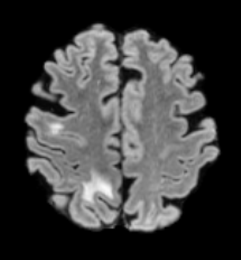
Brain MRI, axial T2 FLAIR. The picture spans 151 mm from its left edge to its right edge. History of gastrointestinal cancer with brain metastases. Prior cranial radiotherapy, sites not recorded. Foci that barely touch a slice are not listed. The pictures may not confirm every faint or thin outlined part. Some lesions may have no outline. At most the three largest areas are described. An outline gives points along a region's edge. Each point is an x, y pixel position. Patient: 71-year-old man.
{"edema 1": "24 × 22 mm; outline (91, 169) (96, 169) (98, 172) (104, 173) (109, 177) (112, 183) (113, 190) (115, 192) (115, 199) (112, 202) (100, 195) (97, 197) (96, 205) (94, 206) (86, 205) (83, 202) (82, 182) (83, 180) (89, 178) (91, 174)", "edema 2": "11 × 10 mm in the right frontal lobe; outline (49, 123) (60, 123) (64, 125) (60, 135) (57, 135) (55, 129) (53, 130) (52, 135) (49, 134)"}